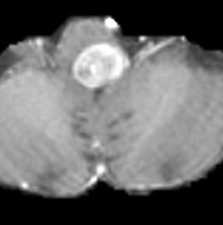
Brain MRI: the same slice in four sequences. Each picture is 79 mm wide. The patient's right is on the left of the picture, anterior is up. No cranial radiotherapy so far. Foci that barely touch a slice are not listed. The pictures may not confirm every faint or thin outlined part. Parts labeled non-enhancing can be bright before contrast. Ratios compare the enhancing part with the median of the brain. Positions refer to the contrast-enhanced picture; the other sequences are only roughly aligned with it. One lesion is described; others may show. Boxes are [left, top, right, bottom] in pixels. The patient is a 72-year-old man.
Post-contrast T1-weighted image.
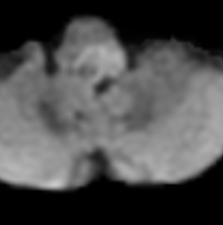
Diffusion-weighted image.
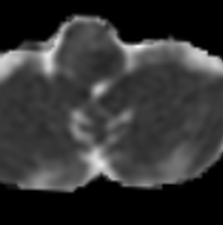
ADC map.
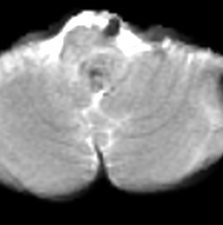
Susceptibility-weighted image.
{"lesion": "enhancing lesion in the posterior fossa, near the midline, 21 × 16 mm; box [71, 41, 129, 91]", "ADC": "ratio 0.8", "susceptibility": "no marked signal loss"}